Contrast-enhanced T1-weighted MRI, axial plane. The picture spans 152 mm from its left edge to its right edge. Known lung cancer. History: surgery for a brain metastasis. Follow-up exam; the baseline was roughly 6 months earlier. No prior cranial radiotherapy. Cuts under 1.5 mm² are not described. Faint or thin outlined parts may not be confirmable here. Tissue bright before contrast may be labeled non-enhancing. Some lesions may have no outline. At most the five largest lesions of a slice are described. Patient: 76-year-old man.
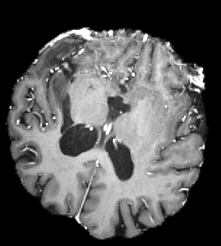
{"cavity": "in the right cerebral hemisphere, 17 × 14 mm", "lesion 1": "enhancing tissue at the cavity margin in the right cerebral hemisphere, 8 × 5 mm"}